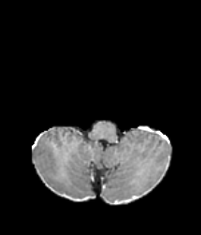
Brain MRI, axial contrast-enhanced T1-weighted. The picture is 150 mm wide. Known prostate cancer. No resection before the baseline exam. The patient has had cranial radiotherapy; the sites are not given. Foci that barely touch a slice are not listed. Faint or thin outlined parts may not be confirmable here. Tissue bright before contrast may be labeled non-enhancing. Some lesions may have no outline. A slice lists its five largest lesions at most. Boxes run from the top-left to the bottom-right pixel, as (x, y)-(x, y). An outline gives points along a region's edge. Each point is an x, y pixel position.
- This slice shows three metastases.
- There is a metastatic lesion at the surface of the right cerebellar hemisphere, measuring 3 mm. Location in the picture: box (33, 144)-(36, 147).
- There is a sheet-like enhancing lesion over the right cerebellar hemisphere, measuring 47 mm from end to end in three parts. In the picture: parts at box (38, 172)-(43, 179) and outline (43, 181) (47, 181) (48, 184) (51, 185) (55, 190) (59, 191) (59, 195) (54, 194) (54, 193) (51, 191) (51, 190) (48, 188) and box (60, 194)-(96, 201).
- There is a plaque-like enhancing deposit over the left cerebellar hemisphere, measuring 63 mm from end to end in two parts. Position: parts at box (103, 197)-(107, 200) and outline (169, 151) (172, 151) (172, 153) (169, 169) (166, 172) (165, 176) (163, 177) (162, 181) (158, 183) (153, 190) (149, 192) (148, 194) (144, 195) (143, 197) (137, 200) (130, 201) (128, 203) (123, 203) (122, 204) (109, 204) (108, 203) (110, 200) (119, 201) (120, 200) (130, 199) (139, 194) (140, 192) (144, 192) (151, 184) (156, 181) (156, 179) (165, 170) (167, 164) (167, 159) (170, 156).